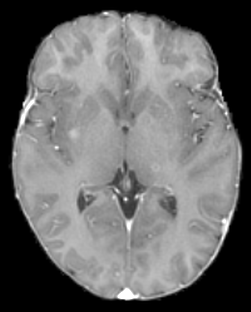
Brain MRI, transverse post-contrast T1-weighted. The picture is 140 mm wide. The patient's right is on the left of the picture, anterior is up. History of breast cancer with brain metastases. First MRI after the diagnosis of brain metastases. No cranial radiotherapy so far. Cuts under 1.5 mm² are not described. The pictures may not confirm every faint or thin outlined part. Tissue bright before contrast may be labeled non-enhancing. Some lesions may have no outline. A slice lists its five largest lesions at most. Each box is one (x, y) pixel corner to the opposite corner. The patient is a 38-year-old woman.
Findings: In the right deep gray matter there is a poorly enhancing lesion, 6 × 5 mm. In the picture: box (69, 129) to (79, 138). In the paramedian occipital region there is a lesion, 2 mm. Its enhancement is faint at this level. Position: box (116, 272) to (119, 276). A poorly enhancing lesion in the left deep gray matter measures 6 × 6 mm. Location in the picture: box (152, 163) to (159, 172). A faint lesion in the left temporal lobe measures 3 mm. Position: box (221, 184) to (225, 189).
Impression: Multiple brain metastases.